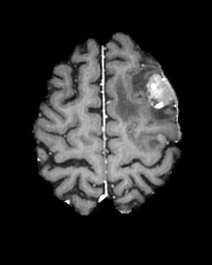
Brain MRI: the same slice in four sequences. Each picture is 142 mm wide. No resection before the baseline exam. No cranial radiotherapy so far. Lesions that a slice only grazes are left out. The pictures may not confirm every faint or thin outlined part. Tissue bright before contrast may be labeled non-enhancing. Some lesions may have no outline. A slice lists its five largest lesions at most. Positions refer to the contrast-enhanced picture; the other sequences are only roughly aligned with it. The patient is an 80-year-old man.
T1-weighted post-gadolinium image.
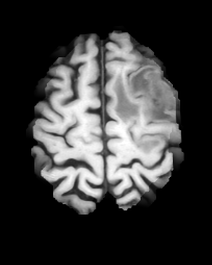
Pre-contrast T1-weighted image.
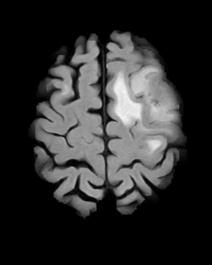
T2 FLAIR image.
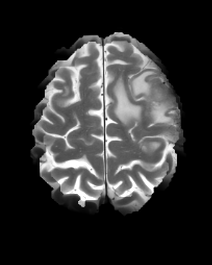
T2-weighted image.
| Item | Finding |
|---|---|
| Lesions on this slice | 2 |
| Lesion 1 | enhancing mass in the left frontal lobe, 47 × 19 mm in two parts, small non-enhancing parts, edema 49 × 44 mm beside it |
| Lesion 2 | enhancing metastasis in the left frontoparietal region, 8 × 6 mm, edema 10 × 10 mm |